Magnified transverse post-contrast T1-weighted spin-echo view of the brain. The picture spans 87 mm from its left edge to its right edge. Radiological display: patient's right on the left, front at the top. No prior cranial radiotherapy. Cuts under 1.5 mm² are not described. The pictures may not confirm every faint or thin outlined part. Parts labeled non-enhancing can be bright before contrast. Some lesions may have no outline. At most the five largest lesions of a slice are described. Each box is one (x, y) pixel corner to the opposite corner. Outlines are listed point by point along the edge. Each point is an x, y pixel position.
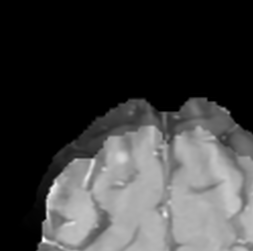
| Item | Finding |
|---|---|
| Lesion 1 | poorly enhancing lesion in the right frontal region, 4 mm; box (58, 175) to (67, 185) |
| Lesion 2 | faint lesion in the right frontal lobe, 7 × 6 mm; outline 119,145 131,151 131,160 115,166 112,151 |